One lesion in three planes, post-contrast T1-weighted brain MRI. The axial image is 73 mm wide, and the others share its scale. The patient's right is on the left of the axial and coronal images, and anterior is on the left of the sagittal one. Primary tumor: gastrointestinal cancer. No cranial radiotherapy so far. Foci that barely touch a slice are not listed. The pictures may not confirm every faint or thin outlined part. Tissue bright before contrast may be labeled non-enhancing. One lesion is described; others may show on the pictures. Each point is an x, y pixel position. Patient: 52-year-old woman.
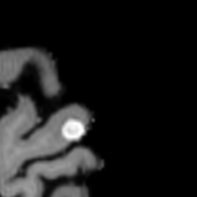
Axial: 10 × 8 mm, (72, 130).
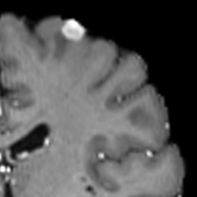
Coronal: 10 × 8 mm, (72, 30).
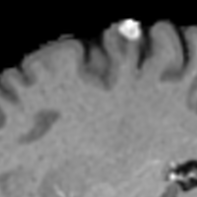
Sagittal: 9 × 8 mm, (130, 29).
There is an enhancing nodule in the left frontoparietal region. Overall size: 10 × 8 mm axially, 8 mm craniocaudally; volume 0.31 mL.